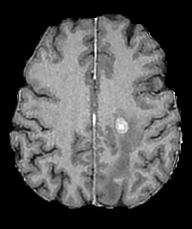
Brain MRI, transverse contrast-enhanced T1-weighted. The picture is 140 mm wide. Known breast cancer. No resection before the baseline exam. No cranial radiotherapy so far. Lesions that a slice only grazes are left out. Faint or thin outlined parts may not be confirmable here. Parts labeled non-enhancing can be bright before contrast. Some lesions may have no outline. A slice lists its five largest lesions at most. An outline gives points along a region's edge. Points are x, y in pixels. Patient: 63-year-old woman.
- Two lesions are outlined on this slice.
- There is a metastasis in the left parietal lobe, measuring 7 × 5 mm. In the picture: outline 115,178 123,178 123,182 121,184 115,183 114,182.
- A metastatic lesion in the left frontoparietal region measures 12 × 10 mm. In the picture: outline 117,119 124,119 127,121 128,130 125,134 120,134 117,131 116,129.